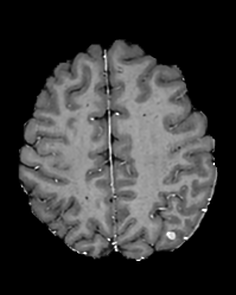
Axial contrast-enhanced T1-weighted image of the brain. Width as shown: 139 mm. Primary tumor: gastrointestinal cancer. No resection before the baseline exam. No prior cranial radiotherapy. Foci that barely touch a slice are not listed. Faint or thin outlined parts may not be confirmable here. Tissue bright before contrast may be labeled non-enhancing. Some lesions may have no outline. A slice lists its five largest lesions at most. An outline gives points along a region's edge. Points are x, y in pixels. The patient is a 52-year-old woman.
An enhancing metastasis, 7 × 6 mm, lies in the left parieto-occipital region. Location in the picture: outline (167, 231) (174, 231) (178, 237) (169, 240) (166, 237).